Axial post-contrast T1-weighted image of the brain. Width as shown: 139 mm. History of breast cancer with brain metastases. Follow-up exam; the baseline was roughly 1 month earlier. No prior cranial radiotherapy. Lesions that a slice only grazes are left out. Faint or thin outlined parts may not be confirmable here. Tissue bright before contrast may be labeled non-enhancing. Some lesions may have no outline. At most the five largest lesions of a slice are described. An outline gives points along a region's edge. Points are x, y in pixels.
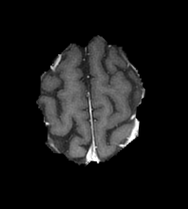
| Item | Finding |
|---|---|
| Lesion 1 | sheet-like enhancing lesion over the left frontoparietal region, 22 mm long and up to 5 mm thick; outline 135,119 140,122 139,125 139,132 138,135 135,137 136,137 131,143 128,144 124,147 123,145 125,144 128,140 127,138 130,137 133,128 135,126 |